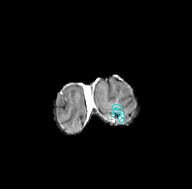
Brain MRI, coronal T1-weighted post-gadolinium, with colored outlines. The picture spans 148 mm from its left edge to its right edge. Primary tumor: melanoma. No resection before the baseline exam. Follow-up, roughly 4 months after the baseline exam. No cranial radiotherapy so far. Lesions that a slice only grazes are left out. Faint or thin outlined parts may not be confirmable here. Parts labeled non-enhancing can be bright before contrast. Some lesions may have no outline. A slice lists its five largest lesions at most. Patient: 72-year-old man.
Cyan: tumor.
Findings: There is an enhancing nodule in the left occipital lobe, measuring 15 × 9 mm in three parts.